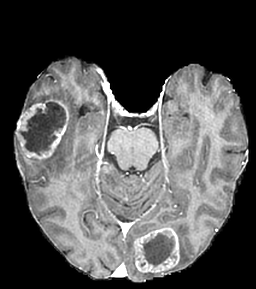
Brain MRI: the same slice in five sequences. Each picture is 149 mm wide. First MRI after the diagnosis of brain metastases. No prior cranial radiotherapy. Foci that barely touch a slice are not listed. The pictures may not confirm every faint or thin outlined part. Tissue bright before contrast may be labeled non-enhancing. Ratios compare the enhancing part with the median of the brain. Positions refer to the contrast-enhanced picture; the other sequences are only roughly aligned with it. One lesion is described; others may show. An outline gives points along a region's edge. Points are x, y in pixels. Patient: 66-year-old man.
Post-contrast T1-weighted image.
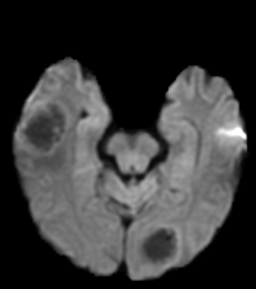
Diffusion-weighted image.
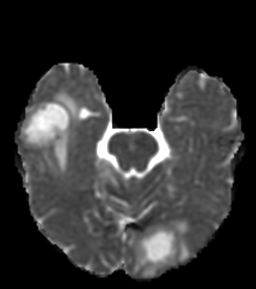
ADC map.
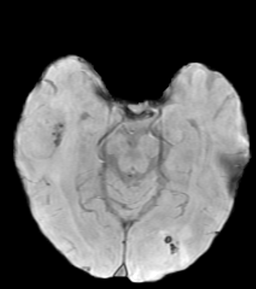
Susceptibility-weighted image.
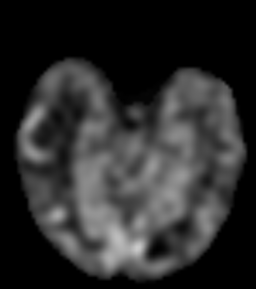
Arterial spin labeling perfusion image.
{"lesion": "ring-enhancing lesion in the right temporal lobe, 39 × 27 mm, rim-enhancing; outline 49,99 62,101 69,109 68,128 49,159 29,159 20,148 18,125 29,107"}